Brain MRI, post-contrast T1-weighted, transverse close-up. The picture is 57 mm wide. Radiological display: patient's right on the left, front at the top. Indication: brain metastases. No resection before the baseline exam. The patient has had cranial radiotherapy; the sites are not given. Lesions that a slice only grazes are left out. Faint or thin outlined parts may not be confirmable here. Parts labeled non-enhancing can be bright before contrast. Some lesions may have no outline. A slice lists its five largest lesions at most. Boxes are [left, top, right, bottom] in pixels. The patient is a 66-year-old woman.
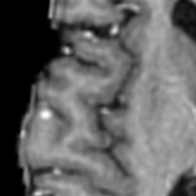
Findings: In the right frontoparietal region there is an enhancing nodule, 4 mm. Location in the picture: box [40, 108, 52, 120].
Impression: Metastasis in the right frontoparietal region.